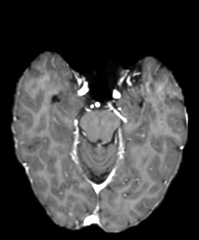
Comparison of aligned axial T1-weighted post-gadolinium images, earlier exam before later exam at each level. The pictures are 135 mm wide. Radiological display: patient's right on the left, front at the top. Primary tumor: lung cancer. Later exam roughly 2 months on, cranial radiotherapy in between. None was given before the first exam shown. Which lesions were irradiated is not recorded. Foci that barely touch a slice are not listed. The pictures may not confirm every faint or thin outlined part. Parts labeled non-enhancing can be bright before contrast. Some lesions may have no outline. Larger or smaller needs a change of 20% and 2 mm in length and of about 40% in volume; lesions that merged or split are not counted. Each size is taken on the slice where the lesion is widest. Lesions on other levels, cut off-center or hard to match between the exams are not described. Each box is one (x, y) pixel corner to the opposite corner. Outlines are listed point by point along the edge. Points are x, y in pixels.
Level 1, earlier: lesion near the tentorium on the right, 2 mm, box (69, 214) to (72, 216).
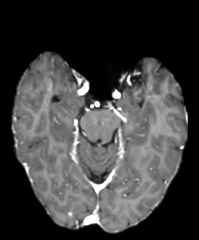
Level 1, later: the lesion near the tentorium on the right is larger: 5 mm, previously 2 mm (volume 0.004 to 0.03 mL), box (68, 211) to (73, 216).
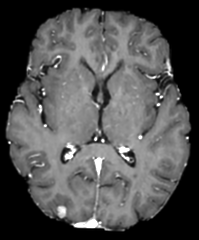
Level 2, earlier: lesion in the right parieto-occipital region, 10 mm, outline 59,206 65,206 68,209 67,216 62,219 58,216.
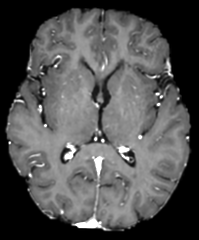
Level 2, later: the lesion in the right parieto-occipital region has shrunk from 10 to 5 mm (volume 0.26 to 0.03 mL), box (60, 208) to (65, 214).
- Outlined metastases on the whole exam: two earlier, two now.
- Their volume is 0.06 mL, previously 0.27 mL.
- Among the lesions described: one larger and one smaller.